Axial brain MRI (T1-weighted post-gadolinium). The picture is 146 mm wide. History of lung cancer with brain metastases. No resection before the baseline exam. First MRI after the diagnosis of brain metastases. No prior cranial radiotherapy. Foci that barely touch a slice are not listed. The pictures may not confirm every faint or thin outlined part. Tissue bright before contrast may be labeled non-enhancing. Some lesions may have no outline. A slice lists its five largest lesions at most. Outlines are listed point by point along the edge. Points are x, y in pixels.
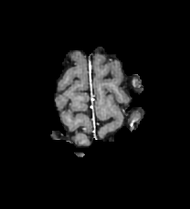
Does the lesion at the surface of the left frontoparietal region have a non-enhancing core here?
No non-enhancing core is outlined in it.
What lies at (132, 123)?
At the surface of the left frontoparietal region there is an enhancing metastasis, 9 × 4 mm.
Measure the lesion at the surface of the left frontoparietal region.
About 9 × 4 mm.